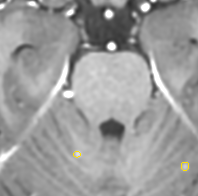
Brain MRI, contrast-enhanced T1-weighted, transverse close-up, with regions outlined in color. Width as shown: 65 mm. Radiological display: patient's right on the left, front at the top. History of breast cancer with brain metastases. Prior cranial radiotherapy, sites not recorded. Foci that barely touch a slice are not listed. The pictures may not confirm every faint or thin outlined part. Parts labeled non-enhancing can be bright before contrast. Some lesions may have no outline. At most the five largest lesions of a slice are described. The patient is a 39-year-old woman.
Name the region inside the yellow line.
A poorly enhancing lesion in the right medial cerebellum measures 2 mm. An enhancing lesion, 3 mm, lies in the left cerebellar hemisphere.